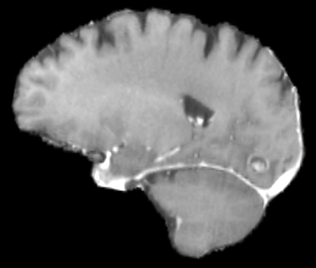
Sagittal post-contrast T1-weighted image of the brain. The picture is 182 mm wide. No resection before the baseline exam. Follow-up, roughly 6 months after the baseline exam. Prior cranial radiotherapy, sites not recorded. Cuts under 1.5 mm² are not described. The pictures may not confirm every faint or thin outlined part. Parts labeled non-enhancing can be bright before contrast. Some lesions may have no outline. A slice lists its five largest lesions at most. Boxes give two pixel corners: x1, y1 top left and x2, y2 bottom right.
- Near the tentorium on the left there is a lesion, 14 × 13 mm. Location in the picture: box x1=246 y1=154 x2=270 y2=175.